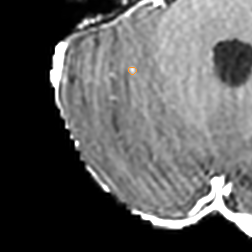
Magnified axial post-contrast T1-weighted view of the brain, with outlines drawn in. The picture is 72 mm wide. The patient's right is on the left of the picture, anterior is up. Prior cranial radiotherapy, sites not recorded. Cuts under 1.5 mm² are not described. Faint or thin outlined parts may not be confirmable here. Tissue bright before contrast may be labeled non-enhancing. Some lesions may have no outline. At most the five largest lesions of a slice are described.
Orange: tumor.
- A metastasis in the right cerebellar hemisphere measures 2 mm.